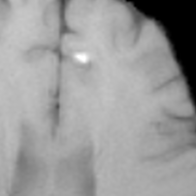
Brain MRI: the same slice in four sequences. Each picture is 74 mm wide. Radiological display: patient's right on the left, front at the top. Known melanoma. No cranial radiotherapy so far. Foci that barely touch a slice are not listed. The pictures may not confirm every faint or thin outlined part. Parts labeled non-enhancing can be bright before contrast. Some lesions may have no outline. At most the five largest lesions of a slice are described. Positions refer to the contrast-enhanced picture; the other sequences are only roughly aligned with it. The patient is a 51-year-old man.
Unenhanced T1-weighted image.
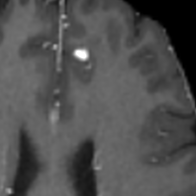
Post-contrast T1-weighted image.
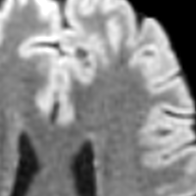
FLAIR image.
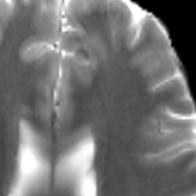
T2-weighted image.
In the left frontal lobe there is a ring-enhancing metastasis, 10 × 7 mm. It is ring-enhancing. T2/FLAIR-bright signal around it, in keeping with edema, spans 12 × 8 mm.